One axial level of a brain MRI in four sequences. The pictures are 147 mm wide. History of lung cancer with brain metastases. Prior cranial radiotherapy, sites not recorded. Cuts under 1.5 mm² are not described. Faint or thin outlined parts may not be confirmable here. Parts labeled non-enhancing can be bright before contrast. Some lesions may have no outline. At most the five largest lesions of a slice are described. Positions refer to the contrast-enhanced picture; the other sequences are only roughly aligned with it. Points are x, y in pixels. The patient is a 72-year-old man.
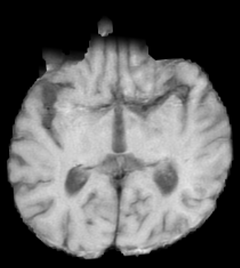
Unenhanced T1-weighted image.
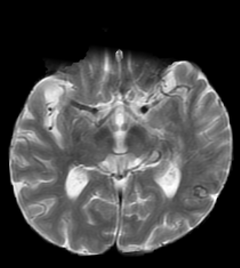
T2-weighted image.
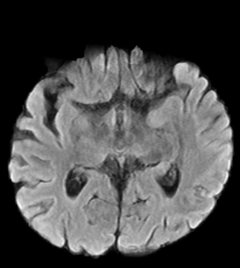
FLAIR image.
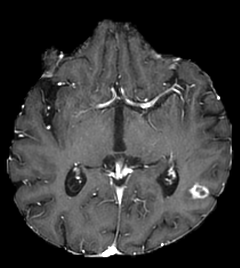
Post-contrast T1-weighted image.
- In the left temporoparietal region there is an enhancing metastasis, 14 × 10 mm. A non-enhancing core lies within it. In the picture: (198, 191).